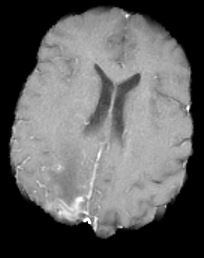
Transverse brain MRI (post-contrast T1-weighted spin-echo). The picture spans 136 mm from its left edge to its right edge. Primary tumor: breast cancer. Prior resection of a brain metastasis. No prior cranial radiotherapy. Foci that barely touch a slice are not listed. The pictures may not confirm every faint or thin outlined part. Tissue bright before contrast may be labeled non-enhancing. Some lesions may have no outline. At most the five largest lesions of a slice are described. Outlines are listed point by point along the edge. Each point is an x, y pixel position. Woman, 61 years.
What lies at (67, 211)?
Enhancement along the surgical cavity, 28 × 22 mm, lies in the right parieto-occipital region.
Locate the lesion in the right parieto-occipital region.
Outline 70,193 74,197 75,203 81,205 81,211 78,214 78,222 74,226 58,224 58,221 53,221 39,212 40,205 52,210 56,210 58,198 62,194.
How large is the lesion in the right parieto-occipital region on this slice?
About 28 × 22 mm.